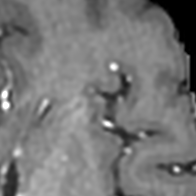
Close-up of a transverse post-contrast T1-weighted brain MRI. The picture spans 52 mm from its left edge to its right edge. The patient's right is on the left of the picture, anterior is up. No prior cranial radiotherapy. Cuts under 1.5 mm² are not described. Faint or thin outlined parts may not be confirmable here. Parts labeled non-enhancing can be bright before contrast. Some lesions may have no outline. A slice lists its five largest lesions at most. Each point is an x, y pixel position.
- In the left deep gray matter there is a metastasis, 2 mm. Position: (17, 152).
- A metastasis in the left frontal lobe measures 2 mm. In the picture: (113, 66).